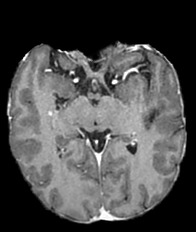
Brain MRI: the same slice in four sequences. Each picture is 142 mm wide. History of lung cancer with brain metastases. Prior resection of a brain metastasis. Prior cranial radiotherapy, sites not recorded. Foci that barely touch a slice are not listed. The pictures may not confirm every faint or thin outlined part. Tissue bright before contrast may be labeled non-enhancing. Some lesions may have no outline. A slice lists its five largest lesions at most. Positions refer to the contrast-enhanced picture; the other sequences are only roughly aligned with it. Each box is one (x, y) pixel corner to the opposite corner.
T1-weighted post-gadolinium image.
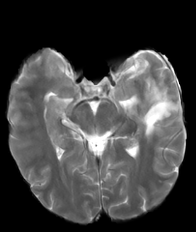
T2-weighted image.
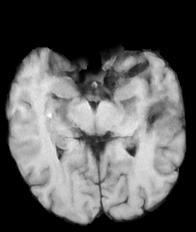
Pre-contrast T1-weighted image.
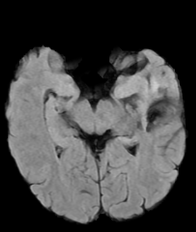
FLAIR image.
{"cavity": "in the left temporal lobe, 12 × 7 mm; box (149, 108) to (159, 123)", "lesion 1": "poorly enhancing lesion in the right temporo-insular region, 2 mm, no edema outlined; box (43, 94) to (45, 96)", "lesion 2": "metastatic lesion in the right cerebral hemisphere, 5 × 4 mm, with a part labeled non-enhancing, no edema outlined; box (47, 111) to (52, 118)"}